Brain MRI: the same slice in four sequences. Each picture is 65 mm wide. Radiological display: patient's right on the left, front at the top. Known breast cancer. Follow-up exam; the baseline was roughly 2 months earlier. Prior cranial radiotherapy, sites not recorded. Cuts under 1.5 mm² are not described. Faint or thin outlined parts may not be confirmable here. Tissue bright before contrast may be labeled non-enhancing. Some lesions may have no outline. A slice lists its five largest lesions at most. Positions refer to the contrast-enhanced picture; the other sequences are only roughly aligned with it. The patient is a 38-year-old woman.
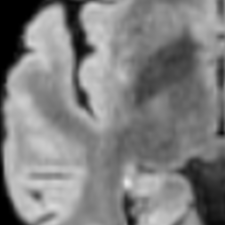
FLAIR image.
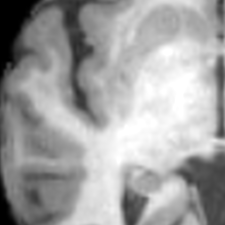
Unenhanced T1-weighted image.
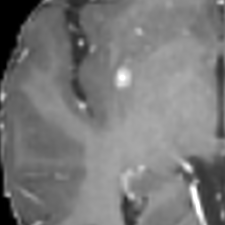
T1-weighted post-gadolinium image.
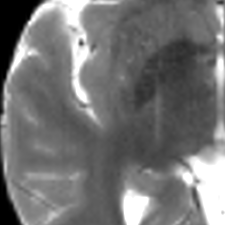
T2-weighted image.
There is an enhancing metastasis in the right deep gray matter, measuring 7 × 6 mm.